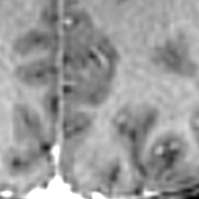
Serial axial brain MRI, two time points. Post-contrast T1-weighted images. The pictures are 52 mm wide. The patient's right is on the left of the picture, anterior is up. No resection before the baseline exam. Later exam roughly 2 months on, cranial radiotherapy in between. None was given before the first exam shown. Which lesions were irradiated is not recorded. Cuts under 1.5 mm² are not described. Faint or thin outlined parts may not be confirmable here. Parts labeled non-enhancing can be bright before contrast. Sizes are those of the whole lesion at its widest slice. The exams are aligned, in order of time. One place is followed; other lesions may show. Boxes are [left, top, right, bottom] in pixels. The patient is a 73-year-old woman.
First exam: no lesion outlined at this place.
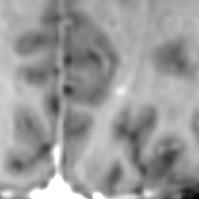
Second exam: 4 mm, 0.02 mL, box [113, 87, 128, 98].
Findings: Target: a lesion in the left parietal lobe. On the second exam, it was not there before and measures 4 mm.
Impression: New lesion in the left parietal lobe.